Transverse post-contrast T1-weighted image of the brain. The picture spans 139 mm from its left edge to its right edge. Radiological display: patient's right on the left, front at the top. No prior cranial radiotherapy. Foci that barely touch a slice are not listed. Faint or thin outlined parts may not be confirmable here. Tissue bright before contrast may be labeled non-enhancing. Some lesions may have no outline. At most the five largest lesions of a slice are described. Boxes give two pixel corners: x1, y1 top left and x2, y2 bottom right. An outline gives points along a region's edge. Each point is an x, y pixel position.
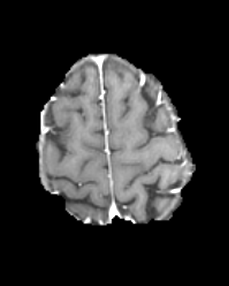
Findings: Two metastases lie at this level. A plaque-like enhancing deposit, 86 mm from end to end in two parts, lies over the right cerebral hemisphere. In the picture: parts at outline 51,97 54,97 55,102 54,104 50,105 44,120 45,123 51,125 51,130 50,134 44,137 43,157 46,158 46,162 43,168 46,169 46,181 51,183 52,189 59,189 61,191 61,196 53,194 50,191 46,191 40,184 39,177 38,144 40,134 40,112 42,111 44,105 49,102 and box x1=70 y1=57 x2=90 y2=70. A sheet-like enhancing lesion, 18 mm long and up to 5 mm thick, lies over the left frontal region. In the picture: outline 165,100 169,100 170,105 173,105 174,110 176,112 175,115 180,119 177,123 177,127 173,127 173,123 169,118 169,114 165,110 168,105 162,103.
Impression: Multiple brain metastases.